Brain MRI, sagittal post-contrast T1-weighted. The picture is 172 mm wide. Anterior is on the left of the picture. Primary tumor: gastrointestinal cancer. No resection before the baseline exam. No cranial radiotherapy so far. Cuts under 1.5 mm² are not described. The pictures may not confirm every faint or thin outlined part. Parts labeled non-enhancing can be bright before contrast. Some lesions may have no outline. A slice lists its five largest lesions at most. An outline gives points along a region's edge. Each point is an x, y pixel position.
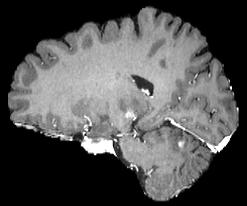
This slice shows two metastases. An enhancing lesion in the right cerebral hemisphere measures 8 × 6 mm. Position: outline 128,111 132,111 135,113 135,118 132,119 125,118 125,113. A metastasis, 8 × 6 mm, lies in the right medial cerebellum. Location in the picture: outline 180,139 185,140 184,149 178,148 177,143.